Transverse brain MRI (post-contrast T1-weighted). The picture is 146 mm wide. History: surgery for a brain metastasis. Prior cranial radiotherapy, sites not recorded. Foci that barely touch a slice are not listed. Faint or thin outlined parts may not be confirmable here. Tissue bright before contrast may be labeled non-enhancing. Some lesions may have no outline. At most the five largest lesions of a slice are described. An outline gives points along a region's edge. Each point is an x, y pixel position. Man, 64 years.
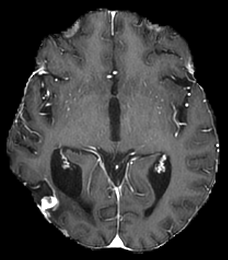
{"cavity": "in the right cerebral hemisphere, 19 × 16 mm; outline (40, 181) (46, 181) (49, 187) (53, 191) (53, 195) (49, 197) (45, 196) (41, 200) (41, 204) (38, 205) (32, 197) (31, 190) (25, 186) (27, 183) (32, 183) (33, 185)", "lesion 1": "enhancing tissue at the cavity margin in the right cerebral hemisphere, 25 × 17 mm in two parts; parts at outline (39, 185) (38, 188) (32, 189) (32, 187) (36, 187) and outline (45, 178) (55, 188) (57, 197) (60, 200) (60, 205) (55, 211) (51, 209) (47, 211) (50, 217) (45, 214) (45, 210) (40, 207) (40, 200) (43, 196) (48, 197) (52, 195) (52, 191) (47, 185)"}